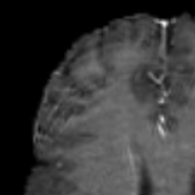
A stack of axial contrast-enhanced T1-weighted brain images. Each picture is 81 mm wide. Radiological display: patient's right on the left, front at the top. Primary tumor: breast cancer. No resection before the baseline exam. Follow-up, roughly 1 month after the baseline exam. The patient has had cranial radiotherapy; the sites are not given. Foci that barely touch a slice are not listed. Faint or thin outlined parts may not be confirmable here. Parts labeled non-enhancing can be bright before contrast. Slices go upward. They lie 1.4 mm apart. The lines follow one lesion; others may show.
Slice 1: the lesion has no outline here.
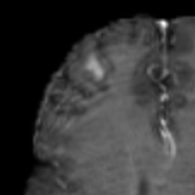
Slice 2: 11 × 8 mm.
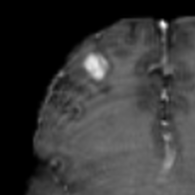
Slice 3: 12 × 10 mm.
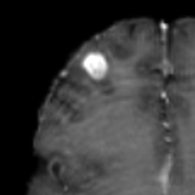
Slice 4: 14 × 11 mm.
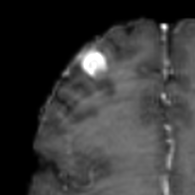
Slice 5: 14 × 13 mm.
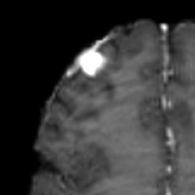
Slice 6: 13 × 12 mm.
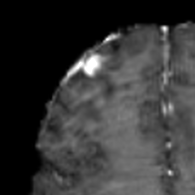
Slice 7: 11 × 10 mm.
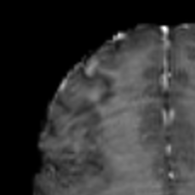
Slice 8: 8 × 5 mm.
- There is an enhancing metastasis in the right frontal lobe.
- It measures 14 × 13 mm in the axial plane and 10 mm in total height, with a volume of 0.78 mL.